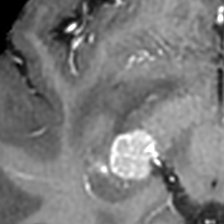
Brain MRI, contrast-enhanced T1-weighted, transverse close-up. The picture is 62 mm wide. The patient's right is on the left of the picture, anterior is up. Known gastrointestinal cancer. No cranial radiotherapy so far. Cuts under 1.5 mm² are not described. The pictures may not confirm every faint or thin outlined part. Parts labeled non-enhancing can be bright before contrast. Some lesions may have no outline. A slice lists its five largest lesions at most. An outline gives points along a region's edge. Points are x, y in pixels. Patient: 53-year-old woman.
A metastasis, 15 × 14 mm, lies in the right cerebral hemisphere. In the picture: outline 135,129 154,137 159,155 147,177 122,180 109,169 108,150 115,138.